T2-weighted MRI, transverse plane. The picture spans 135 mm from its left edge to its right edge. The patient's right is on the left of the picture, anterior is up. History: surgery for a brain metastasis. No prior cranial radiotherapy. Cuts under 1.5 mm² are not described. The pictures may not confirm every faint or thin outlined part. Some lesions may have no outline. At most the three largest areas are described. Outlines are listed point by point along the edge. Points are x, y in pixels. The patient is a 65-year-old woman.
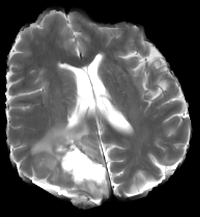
Bright signal of 51 × 49 mm borders the surgical cavity in the right parieto-occipital region. Extent of the bright signal: outline (72, 115) (74, 122) (86, 119) (90, 122) (92, 138) (101, 148) (104, 159) (103, 164) (95, 162) (94, 155) (89, 156) (82, 152) (73, 140) (72, 142) (66, 138) (59, 140) (54, 150) (62, 156) (61, 164) (72, 176) (68, 183) (78, 186) (77, 191) (56, 189) (50, 186) (48, 182) (51, 180) (52, 174) (42, 162) (38, 162) (33, 149) (35, 140) (46, 136) (57, 123) (66, 120). A further patch of bright signal, 12 × 8 mm, borders the same cavity. Extent of the bright signal: outline (92, 189) (98, 189) (105, 194) (107, 194) (106, 199) (103, 201) (95, 201) (92, 197) (92, 195) (90, 194) (90, 191).